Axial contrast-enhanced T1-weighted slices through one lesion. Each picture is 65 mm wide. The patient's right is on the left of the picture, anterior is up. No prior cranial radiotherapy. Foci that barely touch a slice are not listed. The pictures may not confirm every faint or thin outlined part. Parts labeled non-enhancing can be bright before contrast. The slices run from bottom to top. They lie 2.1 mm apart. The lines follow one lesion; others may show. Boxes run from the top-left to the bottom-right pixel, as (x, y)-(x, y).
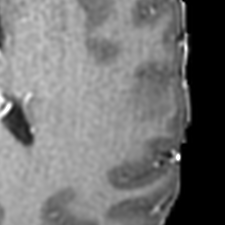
Slice 1: the lesion has no outline here.
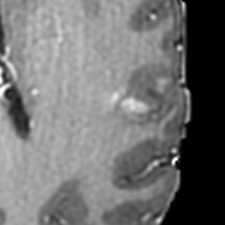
Slice 2: 13 × 8 mm, faint, box (104, 87)-(148, 119).
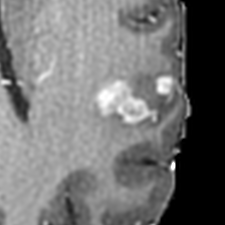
Slice 3: 17 × 12 mm, box (94, 80)-(151, 126).
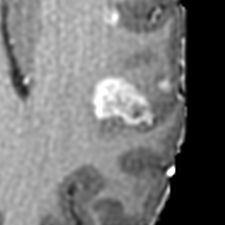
Slice 4: 19 × 14 mm, box (90, 77)-(151, 126).
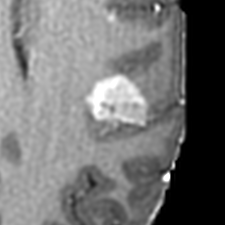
Slice 5: 18 × 16 mm, box (87, 75)-(148, 125).
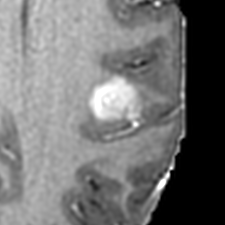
Slice 6: 16 × 14 mm, box (89, 77)-(143, 121).
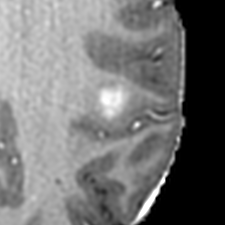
Slice 7: 12 × 10 mm, box (97, 82)-(131, 119).
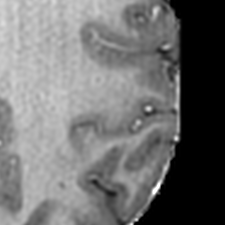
Slice 8: the lesion has no outline here.
- The images show an enhancing lesion in the left frontoparietal region.
- It measures 19 × 14 mm in the axial plane and 13 mm in total height, with a volume of 1.6 mL.